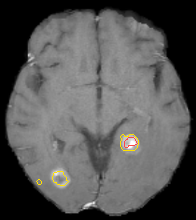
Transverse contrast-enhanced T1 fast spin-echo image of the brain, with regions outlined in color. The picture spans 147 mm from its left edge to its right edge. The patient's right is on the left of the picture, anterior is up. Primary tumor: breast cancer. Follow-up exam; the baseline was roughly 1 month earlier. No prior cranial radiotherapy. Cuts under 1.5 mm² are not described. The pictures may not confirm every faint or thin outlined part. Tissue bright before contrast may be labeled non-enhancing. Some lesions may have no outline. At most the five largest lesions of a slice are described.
Yellow: tumor; red: non-enhancing core.
- A poorly enhancing lesion, 4 mm, lies in the right occipital lobe.
- There is an enhancing mass in the right temporo-occipital region, measuring 12 × 10 mm.
- An enhancing metastasis, 15 × 14 mm, lies near the tentorium on the left. A rim of enhancement surrounds a non-enhancing core.